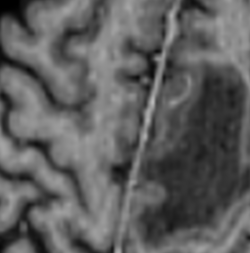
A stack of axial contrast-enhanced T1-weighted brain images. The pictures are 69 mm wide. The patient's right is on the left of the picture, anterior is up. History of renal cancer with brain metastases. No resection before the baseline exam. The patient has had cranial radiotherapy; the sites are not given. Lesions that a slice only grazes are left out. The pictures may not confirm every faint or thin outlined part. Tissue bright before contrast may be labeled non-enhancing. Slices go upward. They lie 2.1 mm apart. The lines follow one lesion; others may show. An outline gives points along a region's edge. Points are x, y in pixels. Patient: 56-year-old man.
Slice 1: the lesion has no outline here.
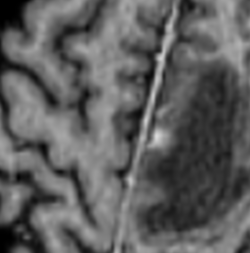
Slice 2: 8 × 6 mm, outline 156,126 173,128 170,148 147,146.
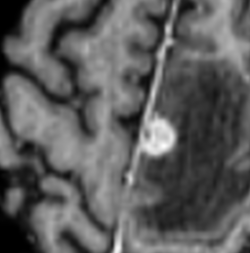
Slice 3: 11 × 10 mm, outline 151,119 169,119 173,123 175,144 172,152 164,155 148,155 145,152 147,123.
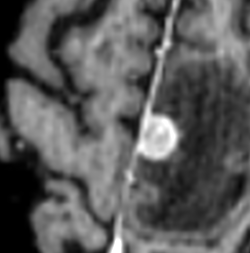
Slice 4: 14 × 11 mm, outline 151,114 169,114 182,134 169,160 152,163 139,153 139,139.
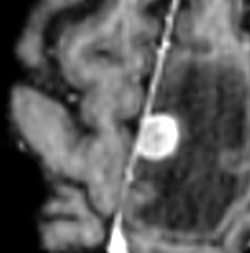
Slice 5: 15 × 11 mm, outline 159,111 168,111 180,120 181,141 172,160 152,163 139,153 138,144 147,115.
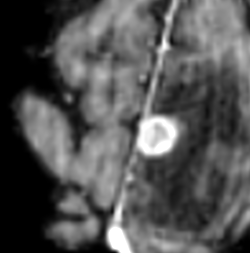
Slice 6: 15 × 11 mm, outline 151,114 174,114 182,121 183,133 169,155 153,155 146,160 137,141 140,127.
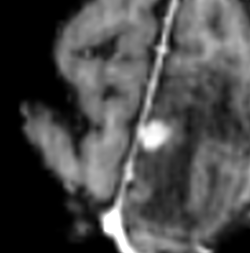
Slice 7: 12 × 9 mm, outline 151,119 176,122 172,145 153,156 139,142 140,130.
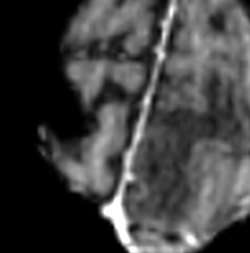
Slice 8: the lesion has no outline here.
The images show an enhancing lesion in the left frontal lobe. Overall size: 15 × 11 mm axially, 13 mm craniocaudally; volume 1.1 mL.